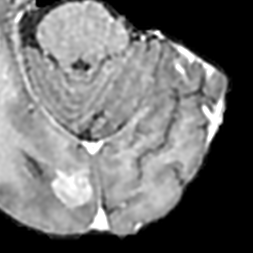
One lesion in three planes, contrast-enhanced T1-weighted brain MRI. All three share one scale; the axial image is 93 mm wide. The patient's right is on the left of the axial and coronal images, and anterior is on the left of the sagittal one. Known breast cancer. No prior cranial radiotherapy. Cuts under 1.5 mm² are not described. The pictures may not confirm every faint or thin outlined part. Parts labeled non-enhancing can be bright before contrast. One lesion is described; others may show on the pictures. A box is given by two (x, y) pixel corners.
Axial: 17 × 15 mm, box (51, 167)-(93, 209).
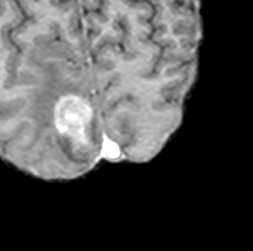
Coronal: 26 × 16 mm, box (53, 94)-(96, 158).
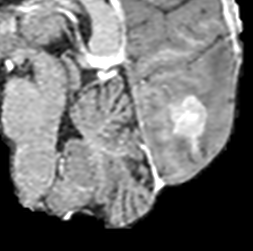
Sagittal: 26 × 14 mm, box (167, 95)-(208, 162).
The images show an enhancing lesion in the right cerebral hemisphere. It measures 17 × 15 mm in the axial plane and 25 mm in total height, with a volume of 2.3 mL.